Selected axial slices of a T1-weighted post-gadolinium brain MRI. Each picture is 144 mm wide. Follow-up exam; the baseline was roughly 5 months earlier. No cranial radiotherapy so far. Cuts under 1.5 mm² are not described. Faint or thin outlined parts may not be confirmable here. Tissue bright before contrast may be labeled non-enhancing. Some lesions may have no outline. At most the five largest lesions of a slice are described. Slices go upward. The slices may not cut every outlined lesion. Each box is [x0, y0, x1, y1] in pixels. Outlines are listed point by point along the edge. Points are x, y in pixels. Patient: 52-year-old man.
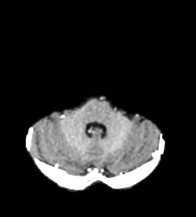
Slice 1: No lesion marked on this slice.
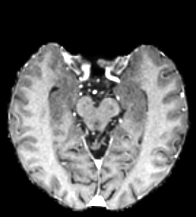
Slice 2: No lesion marked on this slice.
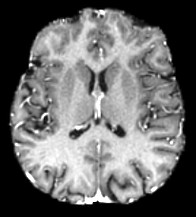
Slice 3: No metastasis is outlined at this level.
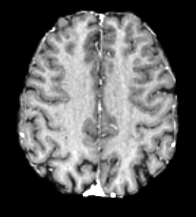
Slice 4: Poorly enhancing lesion in the right frontal lobe, 3 mm, box [54, 83, 57, 87].
- A single metastasis is outlined in the right frontal lobe: 3 mm, 0.007 mL.